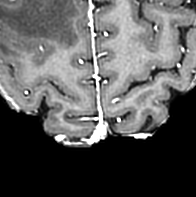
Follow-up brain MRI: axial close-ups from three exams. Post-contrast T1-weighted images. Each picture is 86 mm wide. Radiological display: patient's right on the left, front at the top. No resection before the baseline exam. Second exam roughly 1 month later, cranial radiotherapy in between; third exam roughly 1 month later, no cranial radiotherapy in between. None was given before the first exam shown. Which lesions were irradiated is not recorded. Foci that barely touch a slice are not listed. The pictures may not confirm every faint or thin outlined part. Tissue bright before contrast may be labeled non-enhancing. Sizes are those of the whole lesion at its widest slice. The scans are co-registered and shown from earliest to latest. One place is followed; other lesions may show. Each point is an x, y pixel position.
First exam: no lesion outlined at this place.
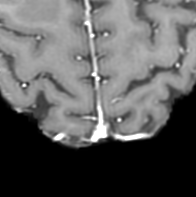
Second exam: 3 mm, 0.009 mL, faint, (146, 120).
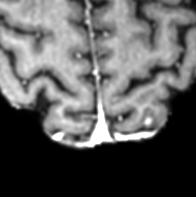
Third exam: 9 × 4 mm, 0.18 mL, (148, 120).
The images follow a metastasis in the left parietal lobe. On the second exam, it was not there before and measures 3 mm. On the third exam, it is larger: 9 mm, previously 3 mm (volume 0.009 to 0.18 mL).